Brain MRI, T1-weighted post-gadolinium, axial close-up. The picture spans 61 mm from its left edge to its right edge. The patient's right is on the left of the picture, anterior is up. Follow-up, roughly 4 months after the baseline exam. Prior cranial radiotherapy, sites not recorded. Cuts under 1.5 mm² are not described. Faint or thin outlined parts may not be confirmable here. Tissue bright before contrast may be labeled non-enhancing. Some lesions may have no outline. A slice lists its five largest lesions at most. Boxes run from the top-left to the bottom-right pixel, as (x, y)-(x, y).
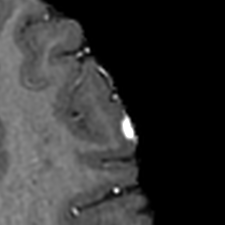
A metastatic lesion at the surface of the left frontal lobe measures 8 × 4 mm. Position: box (120, 116)-(138, 143).